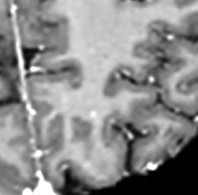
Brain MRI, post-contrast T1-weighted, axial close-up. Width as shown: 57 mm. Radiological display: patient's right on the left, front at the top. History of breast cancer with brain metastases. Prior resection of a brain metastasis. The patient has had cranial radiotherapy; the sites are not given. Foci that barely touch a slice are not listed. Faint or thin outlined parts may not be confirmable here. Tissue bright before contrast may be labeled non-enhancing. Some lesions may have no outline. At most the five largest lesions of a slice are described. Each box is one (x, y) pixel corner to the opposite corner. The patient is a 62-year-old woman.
- A poorly enhancing lesion, 3 mm, lies in the left parietal lobe. Location in the picture: box (89, 109) to (97, 119).